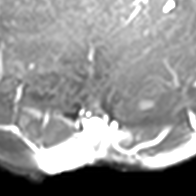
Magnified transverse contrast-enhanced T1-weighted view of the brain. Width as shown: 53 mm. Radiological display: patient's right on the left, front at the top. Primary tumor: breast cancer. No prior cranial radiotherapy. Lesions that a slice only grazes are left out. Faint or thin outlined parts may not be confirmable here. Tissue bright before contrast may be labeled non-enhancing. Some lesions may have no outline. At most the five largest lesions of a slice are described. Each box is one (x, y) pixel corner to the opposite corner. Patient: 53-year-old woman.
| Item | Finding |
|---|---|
| Lesion 1 | enhancing nodule in the left cerebellar hemisphere, 4 mm; box (138, 97) to (154, 110) |